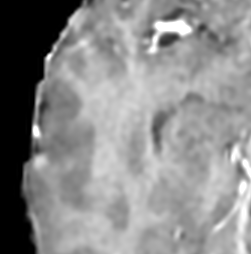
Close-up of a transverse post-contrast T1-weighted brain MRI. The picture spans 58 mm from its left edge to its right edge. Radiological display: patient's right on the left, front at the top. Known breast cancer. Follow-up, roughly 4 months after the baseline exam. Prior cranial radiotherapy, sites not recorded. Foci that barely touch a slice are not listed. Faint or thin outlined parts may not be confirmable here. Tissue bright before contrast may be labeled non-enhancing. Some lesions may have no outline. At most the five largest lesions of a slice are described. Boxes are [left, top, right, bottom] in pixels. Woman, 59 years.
- An enhancing metastasis, 5 × 4 mm, lies in the right temporal lobe. Position: box [32, 153, 50, 171].